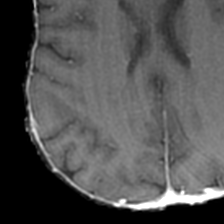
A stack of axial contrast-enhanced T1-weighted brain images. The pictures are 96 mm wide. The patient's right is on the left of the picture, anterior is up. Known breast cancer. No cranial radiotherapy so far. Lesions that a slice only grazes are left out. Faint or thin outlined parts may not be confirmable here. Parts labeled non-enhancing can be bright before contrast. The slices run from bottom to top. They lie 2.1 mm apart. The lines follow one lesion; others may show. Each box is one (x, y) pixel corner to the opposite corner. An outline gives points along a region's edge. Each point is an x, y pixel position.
Slice 1: the lesion has no outline here.
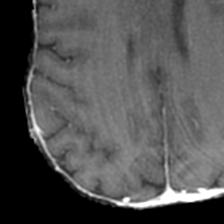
Slice 2: 3 mm, faint, box (29, 129) to (34, 135).
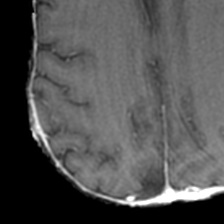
Slice 3: 6 × 3 mm, outline 31,128 34,128 38,131 37,135 38,140 34,140 32,136.
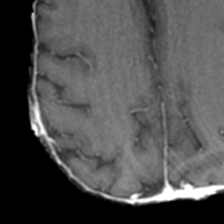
Slice 4: 14 mm long and up to 4 mm thick, outline 34,103 39,105 41,121 46,131 46,134 40,136 34,135 31,127 31,123 37,128 40,126 35,120.
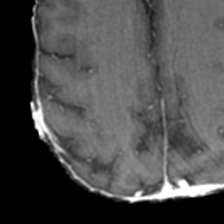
Slice 5: 17 mm long and up to 5 mm thick, outline 31,103 34,103 37,110 42,105 44,122 49,131 44,134 45,141 40,139 35,127 35,121 32,118.
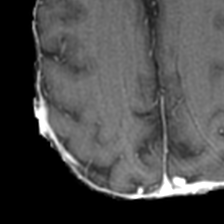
Slice 6: 16 mm long and up to 5 mm thick, outline 42,99 47,109 47,122 50,125 50,135 41,134 39,121 34,111 34,108 40,106.
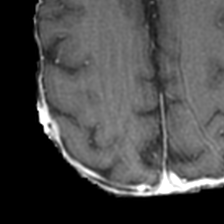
Slice 7: 14 mm long and up to 5 mm thick, outline 39,102 47,105 51,117 51,122 47,126 50,128 48,133 44,132 44,128 39,119 36,105.
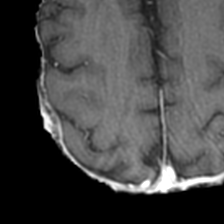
Slice 8: 11 mm long and up to 3 mm thick, outline 41,110 44,110 52,121 52,133 44,129 44,120 40,114.
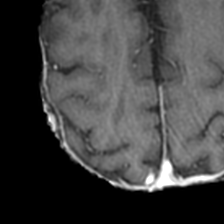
Slice 9: 8 × 4 mm, outline 47,113 53,114 55,117 54,131 47,125.
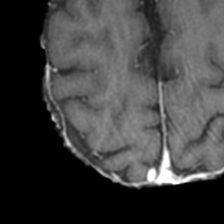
Slice 10: the lesion has no outline here.
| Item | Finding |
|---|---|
| Lesion | sheet-like enhancing lesion over the right parietal region |
| Size | 17 mm in the axial plane and 17 mm in height, 0.58 mL |